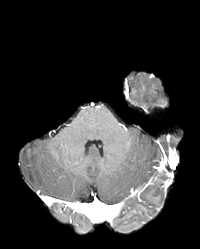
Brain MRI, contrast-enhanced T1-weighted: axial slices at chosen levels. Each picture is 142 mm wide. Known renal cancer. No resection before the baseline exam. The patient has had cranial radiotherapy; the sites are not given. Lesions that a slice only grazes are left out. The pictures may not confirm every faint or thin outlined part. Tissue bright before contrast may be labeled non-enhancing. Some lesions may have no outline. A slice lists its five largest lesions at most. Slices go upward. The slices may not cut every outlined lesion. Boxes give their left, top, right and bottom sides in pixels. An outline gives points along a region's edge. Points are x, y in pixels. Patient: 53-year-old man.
Slice 1: No lesion marked on this slice.
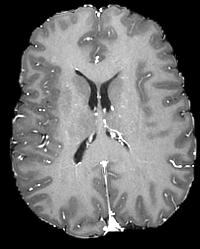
Slice 2: No metastasis recorded here.
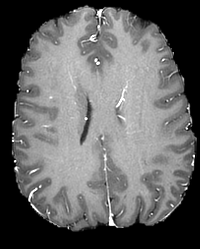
Slice 3: Poorly enhancing lesion in the right frontal lobe, 3 mm, (50, 97).
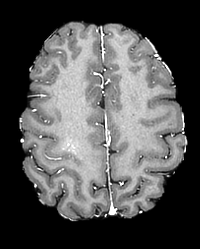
Slice 4: No metastasis is outlined at this level.
- A single metastasis is outlined in the right frontal lobe: 3 mm, 0.01 mL.